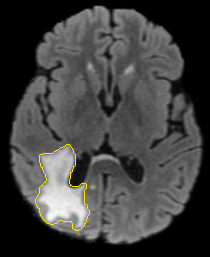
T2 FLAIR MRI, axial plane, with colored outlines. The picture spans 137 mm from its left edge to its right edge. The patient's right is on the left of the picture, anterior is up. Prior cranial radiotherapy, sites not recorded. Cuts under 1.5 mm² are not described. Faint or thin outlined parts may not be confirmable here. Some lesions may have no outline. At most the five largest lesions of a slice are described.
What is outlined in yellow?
FLAIR-bright signal (edema or treatment change), covering 11.8 cm² of this slice.